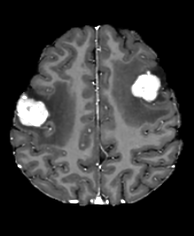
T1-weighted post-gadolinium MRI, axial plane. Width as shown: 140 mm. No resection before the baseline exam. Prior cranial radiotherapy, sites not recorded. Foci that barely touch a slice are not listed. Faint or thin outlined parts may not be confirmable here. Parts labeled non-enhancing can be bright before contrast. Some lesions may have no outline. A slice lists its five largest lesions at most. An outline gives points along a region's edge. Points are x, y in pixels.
This slice shows two metastases. There is an enhancing metastasis in the right frontoparietal region, measuring 28 × 22 mm. A small part of it does not enhance. Location in the picture: outline 21,93 46,105 49,116 41,127 26,127 20,123 16,106. There is an enhancing metastasis in the left frontal lobe, measuring 23 × 22 mm. Position: outline 147,71 162,80 157,98 152,103 133,96 130,90 138,76.